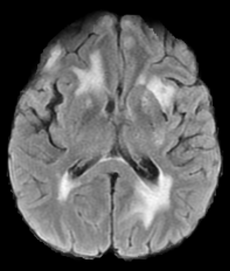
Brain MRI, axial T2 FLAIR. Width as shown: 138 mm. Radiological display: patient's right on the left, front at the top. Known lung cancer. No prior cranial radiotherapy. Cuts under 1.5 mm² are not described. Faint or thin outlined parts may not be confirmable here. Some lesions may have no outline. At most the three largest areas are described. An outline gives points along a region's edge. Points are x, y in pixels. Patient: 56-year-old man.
Findings: Edema of 34 × 25 mm is seen at this level, with no outlined lesion in it. Extent of the bright signal: outline 162,175 172,179 170,205 158,212 151,225 145,227 140,219 129,216 131,205 138,199 137,184 141,181 155,185. Edema of 27 × 20 mm is seen at this level, with no outlined lesion in it. Extent of the bright signal: outline 94,53 99,55 102,62 103,87 101,91 90,91 78,95 76,92 80,81 75,69 89,70 91,68 91,56. A lesion of 2 mm in the left subinsular region has surrounding bright signal, in keeping with edema, over 19 × 15 mm. Extent of the bright signal: outline 154,78 158,78 164,83 174,87 174,95 169,106 161,106 155,97 148,91 148,83.
Impression: Perilesional edema.